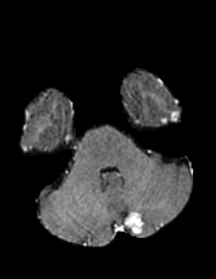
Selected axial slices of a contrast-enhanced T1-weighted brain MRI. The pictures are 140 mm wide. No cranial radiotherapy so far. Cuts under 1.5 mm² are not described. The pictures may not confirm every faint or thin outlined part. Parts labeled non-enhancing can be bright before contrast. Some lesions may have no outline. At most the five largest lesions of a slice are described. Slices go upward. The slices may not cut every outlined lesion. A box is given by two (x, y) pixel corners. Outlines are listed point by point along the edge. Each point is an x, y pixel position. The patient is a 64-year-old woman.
Slice 1: Metastasis in the left cerebellar hemisphere, 16 × 13 mm; plaque-like enhancing deposit over the left temporal region, 8 × 7 mm.
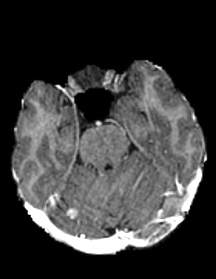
Slice 2: Enhancing metastasis near the tentorium on the right, 9 × 8 mm.
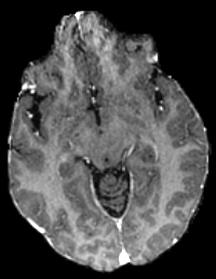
Slice 3: No metastasis is outlined at this level.
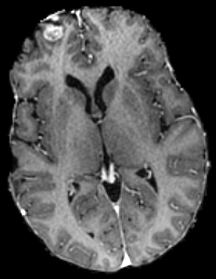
Slice 4: Enhancing mass in the right frontal lobe, 22 × 17 mm in two parts.
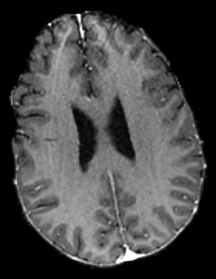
Slice 5: No metastasis is outlined at this level.
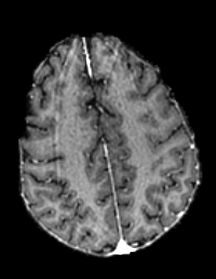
Slice 6: No metastasis is outlined at this level.
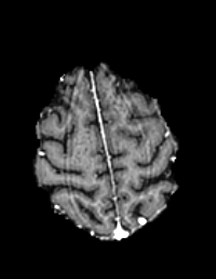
Slice 7: No lesion marked on this slice.
Findings: The exam shows four outlined metastases, 3.3 mL in all. The largest by volume, 22 × 17 mm, is in the right frontal lobe.
Impression: Multiple brain metastases.